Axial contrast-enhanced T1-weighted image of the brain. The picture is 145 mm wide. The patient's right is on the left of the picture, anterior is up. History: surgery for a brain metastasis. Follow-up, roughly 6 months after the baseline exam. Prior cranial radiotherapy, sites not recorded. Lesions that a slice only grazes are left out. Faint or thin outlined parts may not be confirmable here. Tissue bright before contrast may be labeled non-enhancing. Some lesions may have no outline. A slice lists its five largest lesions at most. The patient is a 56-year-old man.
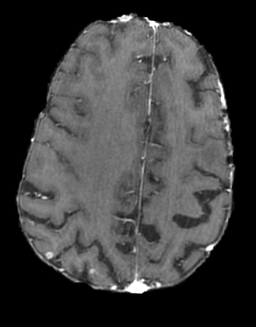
Three metastases lie at this level. Postoperative cavity in the left frontal lobe, 12 × 4 mm. There is an enhancing nodule in the right parietal lobe, measuring 6 × 5 mm. It is ring-enhancing. An enhancing nodule in the right parietal lobe measures 5 mm. In the right frontal region there is a metastatic lesion, 10 × 6 mm. It has a part labeled non-enhancing.